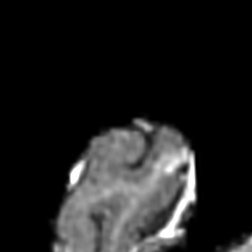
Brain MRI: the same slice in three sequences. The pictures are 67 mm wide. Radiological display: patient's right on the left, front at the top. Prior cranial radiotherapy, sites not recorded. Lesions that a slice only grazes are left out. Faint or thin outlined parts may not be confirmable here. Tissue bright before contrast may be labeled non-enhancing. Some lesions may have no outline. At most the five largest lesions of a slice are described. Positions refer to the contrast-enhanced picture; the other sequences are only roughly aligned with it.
T1-weighted post-gadolinium image.
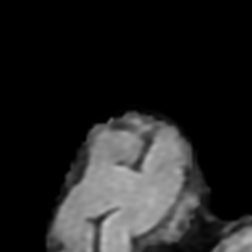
FLAIR image.
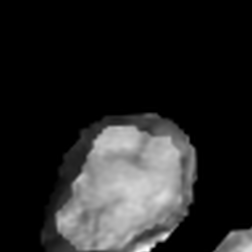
Unenhanced T1-weighted image.
- An enhancing metastasis, 9 × 3 mm, lies in the right temporal region. There is no edema around it at this level.